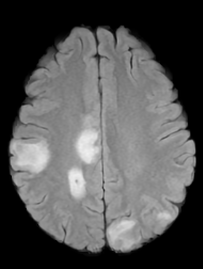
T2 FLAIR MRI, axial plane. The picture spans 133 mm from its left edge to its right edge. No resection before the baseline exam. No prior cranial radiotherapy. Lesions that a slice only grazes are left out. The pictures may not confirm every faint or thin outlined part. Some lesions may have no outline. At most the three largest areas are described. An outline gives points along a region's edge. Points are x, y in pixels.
Findings: An area of bright signal 27 × 25 mm across, in keeping with edema, touches no outlined lesion on this slice. Extent of the bright signal: outline (40, 140) (46, 141) (50, 151) (50, 159) (45, 169) (39, 173) (33, 173) (30, 170) (17, 167) (15, 165) (15, 154) (12, 149) (13, 143) (15, 141) (31, 142). Edema of 32 × 16 mm surrounds a 3 mm lesion in the right cerebral hemisphere. Extent of the bright signal: outline (86, 116) (90, 116) (95, 122) (93, 126) (98, 131) (99, 135) (98, 141) (91, 144) (92, 146) (96, 144) (100, 147) (98, 157) (92, 164) (82, 162) (77, 156) (75, 149) (75, 142) (79, 132) (84, 127) (83, 123). Bright signal of 20 × 20 mm, in keeping with edema, lies around an 11 × 9 mm lesion in the left parieto-occipital region. Extent of the bright signal: outline (121, 219) (133, 219) (136, 222) (130, 233) (132, 237) (136, 240) (130, 248) (125, 248) (122, 246) (125, 241) (124, 234) (121, 232) (116, 232) (112, 235) (111, 239) (108, 234) (108, 228) (111, 223) (119, 221).
Impression: Perilesional edema.